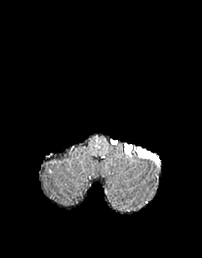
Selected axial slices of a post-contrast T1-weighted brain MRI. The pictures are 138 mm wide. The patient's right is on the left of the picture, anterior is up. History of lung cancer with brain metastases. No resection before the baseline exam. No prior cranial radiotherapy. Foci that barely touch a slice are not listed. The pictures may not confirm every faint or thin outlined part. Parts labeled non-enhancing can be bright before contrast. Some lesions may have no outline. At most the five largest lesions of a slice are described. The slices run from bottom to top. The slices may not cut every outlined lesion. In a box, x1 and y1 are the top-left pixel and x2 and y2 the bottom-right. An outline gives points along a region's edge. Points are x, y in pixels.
Slice 1: Enhancing lesion in the right cerebellar hemisphere, 4 mm, (50, 171).
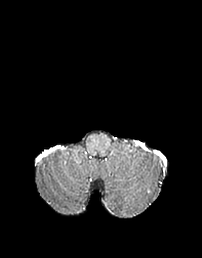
Slice 2: Enhancing lesion in the left cerebellar hemisphere, 3 mm, (148, 190).
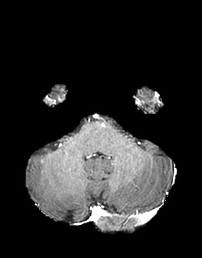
Slice 3: Enhancing metastasis in the right cerebellar hemisphere, 2 mm, (41, 160); metastasis in the brainstem, 4 mm, (102, 124).
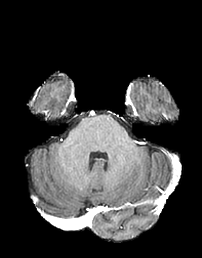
Slice 4: Metastasis in the right cerebellar hemisphere, 7 × 4 mm, (33, 197).
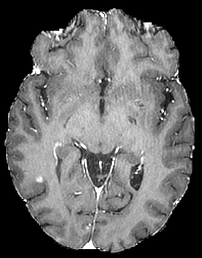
Slice 5: Enhancing metastasis in the right temporal lobe, 6 × 5 mm, (40, 178); enhancing metastasis in the right occipital lobe, 4 mm, (58, 239); enhancing lesion in the right occipital lobe, 2 mm, (87, 228).
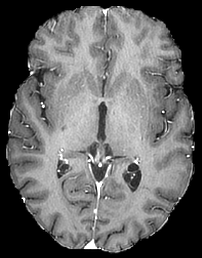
Slice 6: Enhancing lesion in the paramedian occipital region, 4 mm, (94, 210).
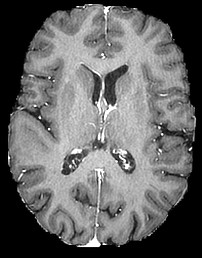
Slice 7: No metastasis is outlined at this level.
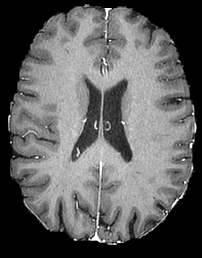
Slice 8: Metastasis in the right parieto-occipital region, 3 mm, (81, 215).
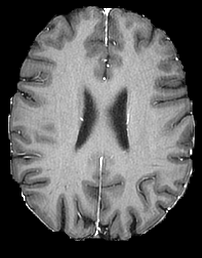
Slice 9: Faint lesion in the left parietal lobe, 3 mm, (153, 182).
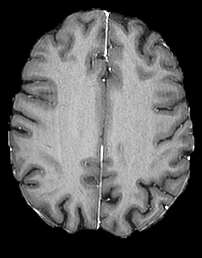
Slice 10: No metastasis recorded here.
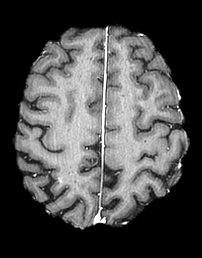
Slice 11: Enhancing metastasis in the right parietal lobe, 5 × 4 mm, (60, 179).
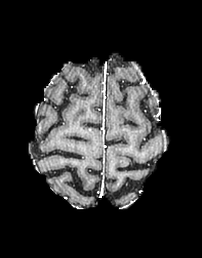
Slice 12: Enhancing metastasis in the right frontal lobe, 3 mm, (89, 129).
- 13 metastases are outlined on this exam, with a total volume of 0.26 mL.
- The largest by volume lies in the right cerebellar hemisphere and measures 7 × 4 mm.
- Eight lie above the tentorium and five below it.